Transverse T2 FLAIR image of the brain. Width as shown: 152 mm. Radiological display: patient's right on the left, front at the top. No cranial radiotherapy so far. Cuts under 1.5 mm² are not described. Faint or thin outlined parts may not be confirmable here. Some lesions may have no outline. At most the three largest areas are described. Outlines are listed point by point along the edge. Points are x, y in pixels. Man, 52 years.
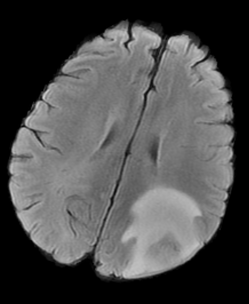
{"edema 1": "64 × 49 mm in the left parieto-occipital region; outline 156,183 174,186 200,205 202,216 198,224 203,246 173,269 127,279 120,272 127,262 129,247 120,239 133,218 129,209"}